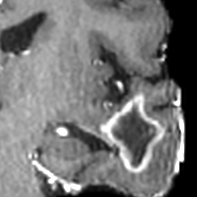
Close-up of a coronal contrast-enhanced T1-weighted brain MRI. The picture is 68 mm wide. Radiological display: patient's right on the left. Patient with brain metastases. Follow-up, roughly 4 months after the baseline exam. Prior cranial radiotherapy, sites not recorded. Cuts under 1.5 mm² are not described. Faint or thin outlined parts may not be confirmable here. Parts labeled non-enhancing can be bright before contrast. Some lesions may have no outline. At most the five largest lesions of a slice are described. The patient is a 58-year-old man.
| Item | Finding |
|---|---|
| Lesion 1 | enhancement along the surgical cavity in the left temporal lobe, 28 × 22 mm, rim-enhancing |